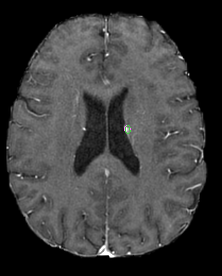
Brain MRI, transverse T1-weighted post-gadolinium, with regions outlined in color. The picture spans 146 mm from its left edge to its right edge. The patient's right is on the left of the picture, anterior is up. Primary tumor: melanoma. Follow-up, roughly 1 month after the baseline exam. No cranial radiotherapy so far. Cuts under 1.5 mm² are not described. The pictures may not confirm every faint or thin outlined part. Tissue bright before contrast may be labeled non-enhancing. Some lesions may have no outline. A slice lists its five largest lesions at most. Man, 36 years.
Magenta: tumor; green: part labeled non-enhancing.
Findings: A lesion in the left cerebral hemisphere measures 5 mm. It has a part labeled non-enhancing.